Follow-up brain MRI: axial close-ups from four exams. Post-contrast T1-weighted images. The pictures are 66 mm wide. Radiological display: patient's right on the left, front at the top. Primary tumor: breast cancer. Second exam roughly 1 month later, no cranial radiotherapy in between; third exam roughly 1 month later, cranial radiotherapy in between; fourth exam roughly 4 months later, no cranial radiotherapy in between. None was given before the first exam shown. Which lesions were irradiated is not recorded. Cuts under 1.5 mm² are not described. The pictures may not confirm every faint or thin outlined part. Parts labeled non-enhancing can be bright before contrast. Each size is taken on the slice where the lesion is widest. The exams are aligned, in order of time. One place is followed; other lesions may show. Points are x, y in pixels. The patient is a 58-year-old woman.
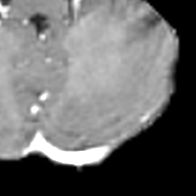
First exam: no lesion outlined at this place.
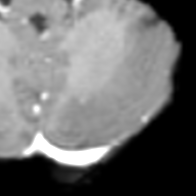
Second exam: no lesion outlined at this place.
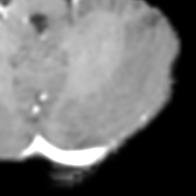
Third exam: no lesion outlined at this place.
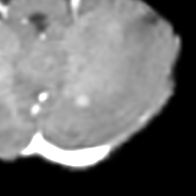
Fourth exam: 6 × 6 mm, 0.06 mL, (82, 101).
- The images follow a metastasis in the left cerebellar hemisphere.
- On the second exam, it has no outline yet.
- On the third exam, it has no outline yet.
- On the fourth exam, it is new, measuring 6 mm.